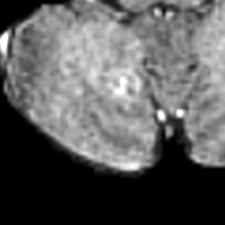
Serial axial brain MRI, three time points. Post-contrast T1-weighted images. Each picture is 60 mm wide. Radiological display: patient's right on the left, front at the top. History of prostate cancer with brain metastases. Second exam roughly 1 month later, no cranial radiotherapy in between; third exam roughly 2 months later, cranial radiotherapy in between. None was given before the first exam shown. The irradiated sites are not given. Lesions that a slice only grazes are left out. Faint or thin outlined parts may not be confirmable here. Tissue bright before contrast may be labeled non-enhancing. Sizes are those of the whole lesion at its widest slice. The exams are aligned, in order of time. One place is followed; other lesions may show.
First exam: 15 × 11 mm, 0.60 mL in two parts.
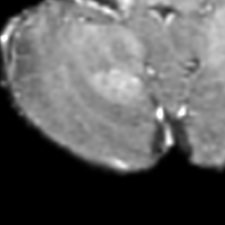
Second exam: 14 × 10 mm, 0.65 mL.
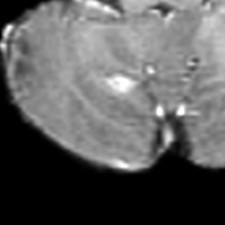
Third exam: 9 × 6 mm, 0.21 mL.
{"lesion": "metastasis in the right cerebellar hemisphere", "second exam": "has a volume of 0.65 mL, previously 0.60 mL", "third exam": "is smaller: 9 mm, previously 14 mm"}